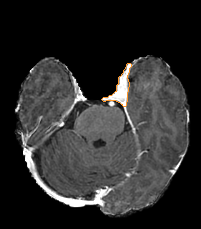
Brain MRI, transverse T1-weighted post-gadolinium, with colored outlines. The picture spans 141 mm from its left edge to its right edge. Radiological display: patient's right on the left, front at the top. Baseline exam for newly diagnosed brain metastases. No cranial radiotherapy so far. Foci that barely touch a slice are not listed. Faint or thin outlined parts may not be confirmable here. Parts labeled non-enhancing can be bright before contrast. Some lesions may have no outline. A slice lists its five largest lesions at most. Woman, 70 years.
Orange: tumor.
{"lesion 1": "sheet-like enhancing lesion over the left frontotemporal region, 32 mm long and up to 8 mm thick"}